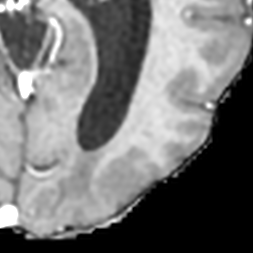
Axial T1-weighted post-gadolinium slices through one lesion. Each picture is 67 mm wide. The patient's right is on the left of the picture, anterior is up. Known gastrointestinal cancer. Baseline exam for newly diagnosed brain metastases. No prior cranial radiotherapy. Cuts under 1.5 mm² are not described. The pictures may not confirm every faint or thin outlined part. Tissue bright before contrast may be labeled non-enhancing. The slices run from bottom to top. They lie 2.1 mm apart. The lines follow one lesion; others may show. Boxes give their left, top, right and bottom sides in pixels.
Slice 1: the lesion has no outline here.
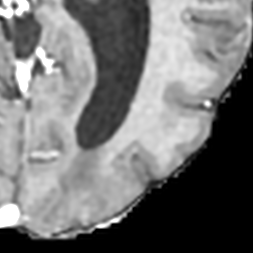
Slice 2: 10 × 8 mm, faint, box left=68, top=188, right=90, bottom=225.
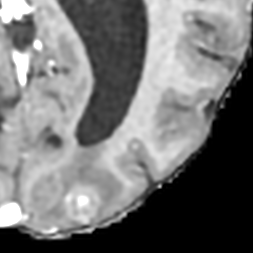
Slice 3: 11 × 10 mm, box left=63, top=184, right=101, bottom=226.
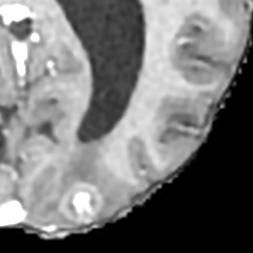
Slice 4: 13 × 13 mm, box left=58, top=180, right=103, bottom=226.
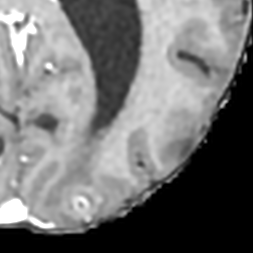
Slice 5: 11 × 10 mm, faint, box left=63, top=185, right=102, bottom=223.
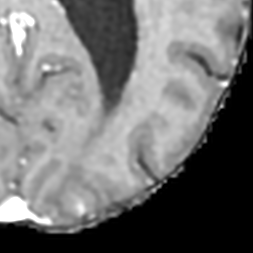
Slice 6: 11 × 10 mm, faint, box left=58, top=180, right=98, bottom=218.
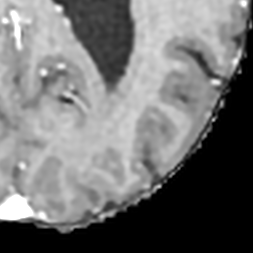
Slice 7: the lesion has no outline here.
There is a metastatic lesion in the left occipital lobe. It measures 13 × 13 mm in the axial plane and 10 mm in total height, with a volume of 0.75 mL.